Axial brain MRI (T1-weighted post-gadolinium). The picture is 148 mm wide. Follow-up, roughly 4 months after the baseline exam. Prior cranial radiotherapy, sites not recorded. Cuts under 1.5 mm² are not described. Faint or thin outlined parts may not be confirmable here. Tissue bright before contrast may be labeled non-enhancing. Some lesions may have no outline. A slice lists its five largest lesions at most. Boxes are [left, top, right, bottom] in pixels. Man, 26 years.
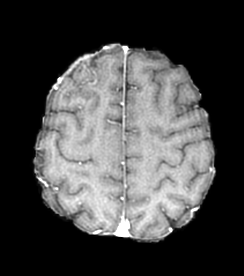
Postoperative cavity in the right frontal lobe, 6 × 4 mm. Position: box [90, 59, 97, 68]. In the right frontal lobe there is enhancement along the surgical cavity, 10 × 7 mm in three parts. It is faint on this slice. Location in the picture: parts at box [87, 69, 90, 73] and box [88, 80, 97, 84] and box [93, 72, 97, 76].